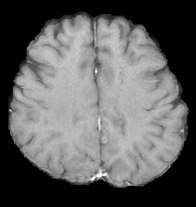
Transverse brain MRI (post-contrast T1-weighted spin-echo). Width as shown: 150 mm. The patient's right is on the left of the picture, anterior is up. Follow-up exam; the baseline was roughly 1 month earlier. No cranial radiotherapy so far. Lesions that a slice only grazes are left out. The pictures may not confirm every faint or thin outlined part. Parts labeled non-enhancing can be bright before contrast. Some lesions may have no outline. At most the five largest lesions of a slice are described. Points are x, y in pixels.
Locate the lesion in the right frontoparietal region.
(18, 97).
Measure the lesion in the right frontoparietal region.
About 4 mm.